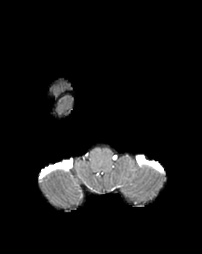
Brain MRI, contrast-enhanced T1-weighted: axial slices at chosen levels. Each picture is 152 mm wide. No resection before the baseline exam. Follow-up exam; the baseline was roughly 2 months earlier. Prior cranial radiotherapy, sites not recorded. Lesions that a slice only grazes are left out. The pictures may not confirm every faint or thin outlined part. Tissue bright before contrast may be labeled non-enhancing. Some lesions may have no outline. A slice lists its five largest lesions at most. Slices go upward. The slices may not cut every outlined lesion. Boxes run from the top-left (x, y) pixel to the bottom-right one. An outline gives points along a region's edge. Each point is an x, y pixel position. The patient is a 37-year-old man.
Slice 1: Faint lesion in the right cerebellar hemisphere, 9 × 7 mm, box (77, 161) to (88, 171).
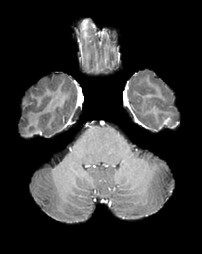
Slice 2: No metastasis recorded here.
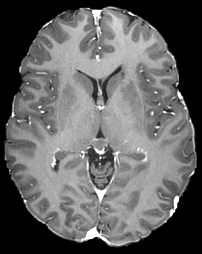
Slice 3: Enhancing lesion near the midline, 14 × 12 mm in four parts, largest parts at outline 94,138 96,138 97,139 99,139 99,141 93,141 92,142 93,143 93,146 91,145 90,141 91,140 91,139 93,139 and outline 104,147 104,151 103,152 99,153 99,152 97,151 97,149 100,151 and box (102, 138) to (108, 143).
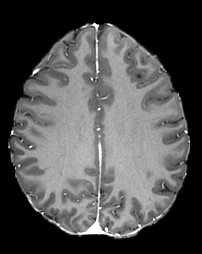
Slice 4: No metastasis is outlined at this level.
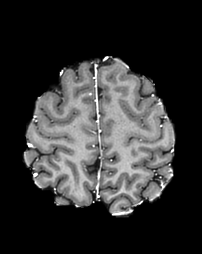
Slice 5: No metastasis is outlined at this level.
Two metastases are outlined on this exam, with a total volume of 0.58 mL. The largest by volume lies near the midline and measures 14 × 12 mm.